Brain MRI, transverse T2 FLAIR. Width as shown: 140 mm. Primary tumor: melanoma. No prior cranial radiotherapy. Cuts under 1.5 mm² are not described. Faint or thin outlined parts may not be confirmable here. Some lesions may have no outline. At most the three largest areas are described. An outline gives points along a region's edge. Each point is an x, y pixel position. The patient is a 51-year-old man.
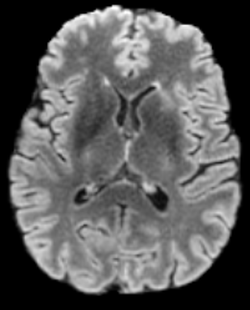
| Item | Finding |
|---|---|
| Edema 1 | 12 × 10 mm in the left deep gray matter; outline (160, 91) (166, 92) (171, 96) (175, 100) (176, 107) (170, 107) (165, 110) (160, 110) (160, 107) (162, 107) (166, 103) (160, 97) |